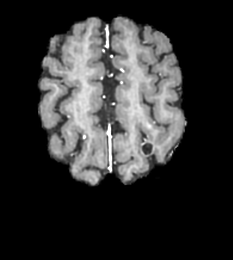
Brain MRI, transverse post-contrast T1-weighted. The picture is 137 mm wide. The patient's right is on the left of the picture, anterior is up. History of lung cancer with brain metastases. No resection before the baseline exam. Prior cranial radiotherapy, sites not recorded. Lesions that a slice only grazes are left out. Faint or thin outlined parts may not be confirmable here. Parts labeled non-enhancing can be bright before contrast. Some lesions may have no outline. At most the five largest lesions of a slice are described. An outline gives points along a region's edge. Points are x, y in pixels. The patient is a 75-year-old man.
- In the left frontal lobe there is a lesion, 11 × 9 mm. Position: outline (145, 140) (154, 142) (154, 154) (147, 158) (139, 150) (140, 144).